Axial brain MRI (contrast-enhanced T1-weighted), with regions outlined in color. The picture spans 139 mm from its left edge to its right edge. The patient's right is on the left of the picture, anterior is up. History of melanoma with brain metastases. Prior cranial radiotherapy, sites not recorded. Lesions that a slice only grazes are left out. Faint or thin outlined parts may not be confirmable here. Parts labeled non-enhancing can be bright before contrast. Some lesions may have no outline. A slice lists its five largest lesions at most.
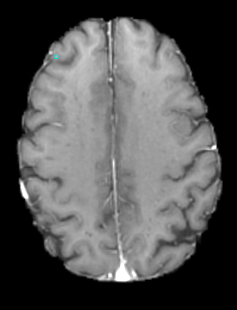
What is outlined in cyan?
A poorly enhancing lesion, 2 mm, lies in the right frontal lobe.